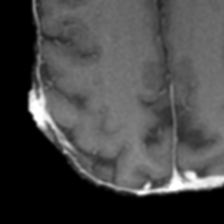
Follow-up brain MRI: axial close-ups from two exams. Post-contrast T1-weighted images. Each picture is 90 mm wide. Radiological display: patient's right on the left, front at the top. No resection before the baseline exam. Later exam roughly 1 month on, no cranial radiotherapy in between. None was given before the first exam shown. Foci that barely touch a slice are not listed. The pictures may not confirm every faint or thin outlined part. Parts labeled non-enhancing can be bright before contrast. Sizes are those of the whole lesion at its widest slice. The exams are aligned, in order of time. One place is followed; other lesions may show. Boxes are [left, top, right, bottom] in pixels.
First exam: 20 mm across, 1.0 mL, box [29, 90, 54, 130].
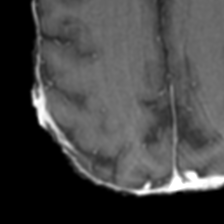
Second exam: 18 mm across, 0.58 mL, box [33, 89, 51, 127].
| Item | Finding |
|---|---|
| Lesion | plaque-like enhancing deposit over the right parietal region |
| Second exam | measures 18 mm, previously 20 mm (volume 1.0 to 0.58 mL) |